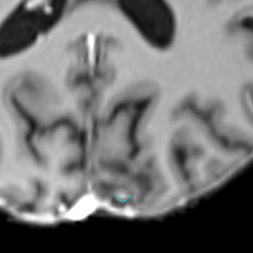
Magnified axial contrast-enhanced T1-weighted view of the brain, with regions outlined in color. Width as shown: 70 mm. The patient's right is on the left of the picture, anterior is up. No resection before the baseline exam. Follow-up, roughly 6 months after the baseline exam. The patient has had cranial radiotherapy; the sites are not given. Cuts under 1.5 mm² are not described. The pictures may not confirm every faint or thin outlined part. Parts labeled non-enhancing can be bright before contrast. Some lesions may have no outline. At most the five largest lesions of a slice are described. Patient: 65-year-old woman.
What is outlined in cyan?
An enhancing metastasis in the left parieto-occipital region measures 3 mm.